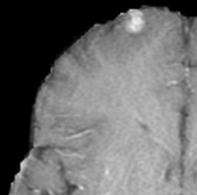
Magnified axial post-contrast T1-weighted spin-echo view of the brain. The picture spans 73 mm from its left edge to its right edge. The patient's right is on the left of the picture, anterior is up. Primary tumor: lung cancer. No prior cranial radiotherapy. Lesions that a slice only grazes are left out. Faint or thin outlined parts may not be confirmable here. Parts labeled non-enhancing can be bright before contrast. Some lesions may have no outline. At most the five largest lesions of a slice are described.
There is an enhancing lesion in the right frontal lobe, measuring 8 × 6 mm.